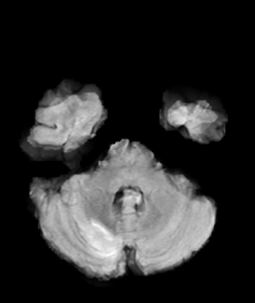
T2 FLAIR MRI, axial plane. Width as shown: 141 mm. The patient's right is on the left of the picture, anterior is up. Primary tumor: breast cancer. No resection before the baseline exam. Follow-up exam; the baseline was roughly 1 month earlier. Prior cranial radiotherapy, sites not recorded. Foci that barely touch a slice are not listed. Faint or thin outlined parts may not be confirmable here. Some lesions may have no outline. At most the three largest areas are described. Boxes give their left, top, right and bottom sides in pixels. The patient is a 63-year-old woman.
{"edema 1": "28 × 17 mm; box left=81, top=219, right=122, bottom=262"}